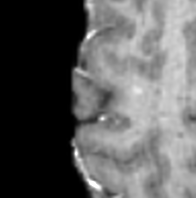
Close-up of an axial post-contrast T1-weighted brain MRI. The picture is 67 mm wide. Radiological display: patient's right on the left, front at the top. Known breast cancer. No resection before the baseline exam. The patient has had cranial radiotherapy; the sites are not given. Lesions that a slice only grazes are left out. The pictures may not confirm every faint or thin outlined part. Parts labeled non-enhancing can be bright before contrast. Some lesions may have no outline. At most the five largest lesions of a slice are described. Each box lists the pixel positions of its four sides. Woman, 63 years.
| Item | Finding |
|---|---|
| Lesion 1 | poorly enhancing lesion in the right frontal lobe, 4 mm; box left=132, top=85, right=142, bottom=94 |